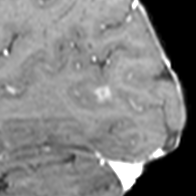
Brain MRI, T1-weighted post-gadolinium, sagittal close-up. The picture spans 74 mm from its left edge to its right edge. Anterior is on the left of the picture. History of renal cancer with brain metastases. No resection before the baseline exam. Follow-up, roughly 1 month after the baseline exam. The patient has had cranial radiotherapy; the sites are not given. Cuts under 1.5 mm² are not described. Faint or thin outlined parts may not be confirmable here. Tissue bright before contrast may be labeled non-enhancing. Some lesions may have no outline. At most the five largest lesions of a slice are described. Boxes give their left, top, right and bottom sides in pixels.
Findings: There is an enhancing nodule in the right temporo-occipital region, measuring 8 × 7 mm. Location in the picture: box left=94, top=85, right=112, bottom=103.
Impression: Enhancing metastasis in the right temporo-occipital region.